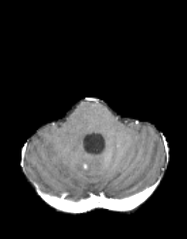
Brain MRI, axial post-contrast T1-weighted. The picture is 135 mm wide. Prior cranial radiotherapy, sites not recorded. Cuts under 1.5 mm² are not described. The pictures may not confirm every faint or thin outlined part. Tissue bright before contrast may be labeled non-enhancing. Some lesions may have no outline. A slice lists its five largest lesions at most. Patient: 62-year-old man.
In the right medial cerebellum there is a metastasis, 5 mm.